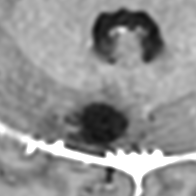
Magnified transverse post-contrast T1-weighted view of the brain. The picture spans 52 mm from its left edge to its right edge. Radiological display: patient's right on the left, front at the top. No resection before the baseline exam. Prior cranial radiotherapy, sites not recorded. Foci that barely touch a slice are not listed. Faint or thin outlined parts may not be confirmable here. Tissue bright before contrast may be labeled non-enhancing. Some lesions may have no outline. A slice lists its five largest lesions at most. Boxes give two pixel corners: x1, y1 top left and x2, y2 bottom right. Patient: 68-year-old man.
Findings: Postoperative cavity in the right cerebellar hemisphere, 18 × 16 mm. Position: box x1=68 y1=99 x2=129 y2=158. There is enhancing tissue at the cavity margin in the right cerebellar hemisphere, measuring 3 mm. It is faint on this slice. Position: box x1=65 y1=124 x2=76 y2=131.
Impression: Enhancement along the surgical cavity in the right cerebellar hemisphere.